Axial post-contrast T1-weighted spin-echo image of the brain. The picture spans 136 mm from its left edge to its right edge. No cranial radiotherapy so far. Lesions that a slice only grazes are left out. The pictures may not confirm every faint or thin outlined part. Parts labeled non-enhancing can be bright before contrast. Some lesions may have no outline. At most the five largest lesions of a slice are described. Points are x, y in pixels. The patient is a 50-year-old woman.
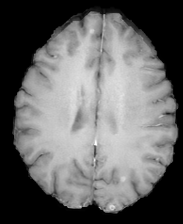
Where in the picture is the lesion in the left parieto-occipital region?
(111, 206).
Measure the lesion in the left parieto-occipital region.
About 7 × 5 mm.